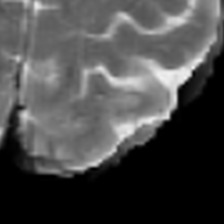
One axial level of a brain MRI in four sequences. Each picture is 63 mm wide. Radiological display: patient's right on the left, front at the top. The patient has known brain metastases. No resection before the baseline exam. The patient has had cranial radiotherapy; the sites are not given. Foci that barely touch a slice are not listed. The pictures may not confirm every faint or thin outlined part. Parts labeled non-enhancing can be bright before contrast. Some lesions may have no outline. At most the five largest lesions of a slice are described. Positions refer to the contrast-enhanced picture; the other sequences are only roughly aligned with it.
T2-weighted image.
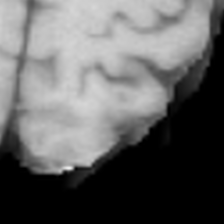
Unenhanced T1-weighted image.
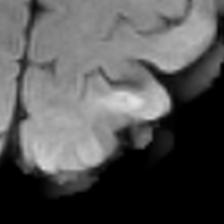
FLAIR image.
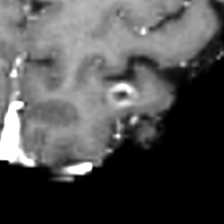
T1-weighted post-gadolinium image.
An enhancing lesion in the left parietal lobe measures 9 × 9 mm. It has a non-enhancing center. Edema of 13 × 6 mm is outlined next to it on this slice.